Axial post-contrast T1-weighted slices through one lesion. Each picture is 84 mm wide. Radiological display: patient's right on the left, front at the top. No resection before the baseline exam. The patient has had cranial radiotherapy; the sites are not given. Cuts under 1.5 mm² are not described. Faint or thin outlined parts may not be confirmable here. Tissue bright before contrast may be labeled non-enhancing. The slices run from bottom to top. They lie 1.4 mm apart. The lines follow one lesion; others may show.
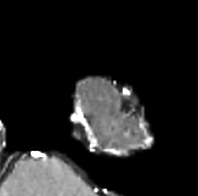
Slice 1: the lesion has no outline here.
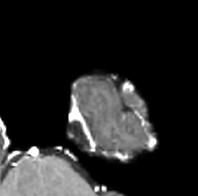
Slice 2: 8 × 4 mm.
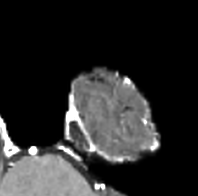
Slice 3: 10 mm long and up to 3 mm thick.
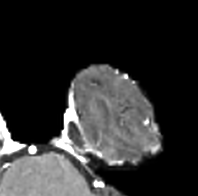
Slice 4: 8 × 5 mm.
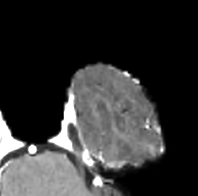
Slice 5: 10 mm from end to end in two parts.
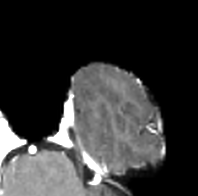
Slice 6: 9 mm from end to end in three parts.
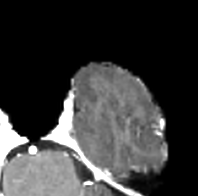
Slice 7: 10 × 7 mm.
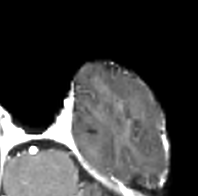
Slice 8: 12 mm from end to end in two parts.
- There is a thin, surface-based enhancing metastasis over the left temporal region.
- It extends over 12 mm in the axial plane and 10 mm in height; volume 0.20 mL.